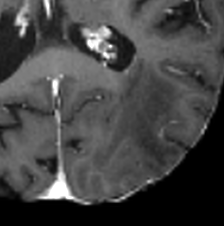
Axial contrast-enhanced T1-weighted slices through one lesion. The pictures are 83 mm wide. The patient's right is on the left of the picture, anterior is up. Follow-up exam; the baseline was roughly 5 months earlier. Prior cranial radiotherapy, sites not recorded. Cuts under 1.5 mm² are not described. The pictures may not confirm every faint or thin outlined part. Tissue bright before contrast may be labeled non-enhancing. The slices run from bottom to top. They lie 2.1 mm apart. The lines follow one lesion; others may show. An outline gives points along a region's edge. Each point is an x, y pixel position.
Slice 1: the lesion has no outline here.
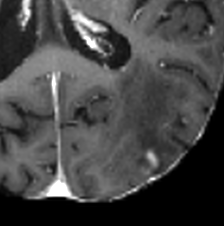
Slice 2: 10 × 6 mm, outline 150,147 155,148 157,168 153,172 144,174 142,169 147,163 144,154.
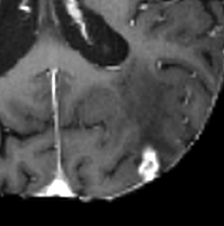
Slice 3: 12 × 9 mm, outline 146,147 155,150 157,162 160,165 153,180 144,180 136,172 138,162 142,158 142,150.
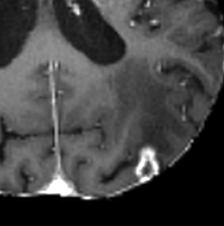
Slice 4: 14 × 9 mm, with a non-enhancing core, outline 144,146 155,148 157,174 153,180 142,182 136,177 134,168 138,163 138,150.
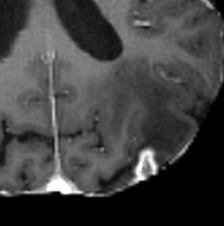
Slice 5: 13 × 9 mm, with a non-enhancing core, outline 146,147 155,150 157,172 153,178 139,180 134,173 134,168 138,159 138,150.
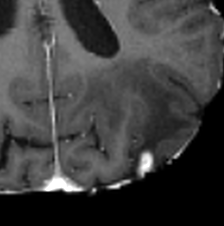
Slice 6: 10 × 7 mm, outline 145,149 153,154 155,165 149,173 138,174 138,156.
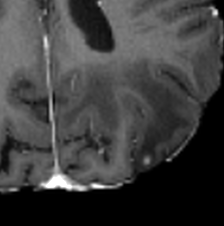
Slice 7: 5 × 4 mm, outline 145,152 154,156 146,168 141,164.
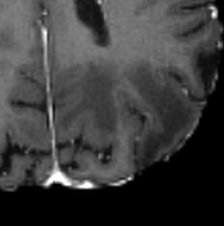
Slice 8: the lesion has no outline here.
- There is a metastasis in the left parieto-occipital region.
- It measures 14 × 9 mm in the axial plane and 13 mm in total height, with a volume of 0.67 mL.
- The non-enhancing core makes up 10% of its volume.